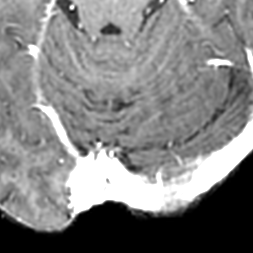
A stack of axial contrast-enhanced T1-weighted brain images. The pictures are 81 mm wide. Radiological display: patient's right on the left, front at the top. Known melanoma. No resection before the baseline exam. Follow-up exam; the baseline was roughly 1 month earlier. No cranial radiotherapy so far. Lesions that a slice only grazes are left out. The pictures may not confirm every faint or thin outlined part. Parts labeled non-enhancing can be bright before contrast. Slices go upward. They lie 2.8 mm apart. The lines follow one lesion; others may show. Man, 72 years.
Slice 1: the lesion has no outline here.
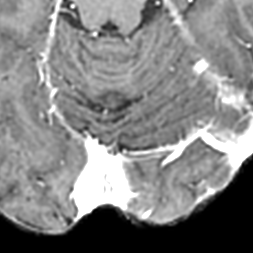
Slice 2: 3 mm.
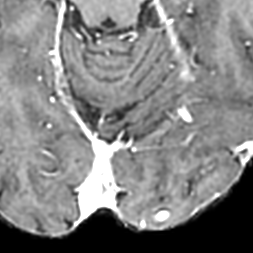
Slice 3: 8 × 5 mm, with a part labeled non-enhancing.
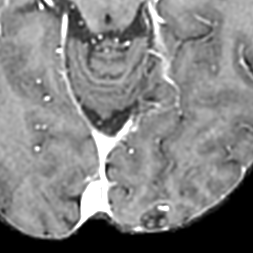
Slice 4: 10 × 5 mm, with a part labeled non-enhancing.
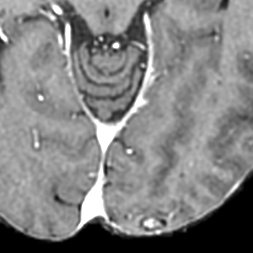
Slice 5: 12 × 7 mm, with a part labeled non-enhancing.
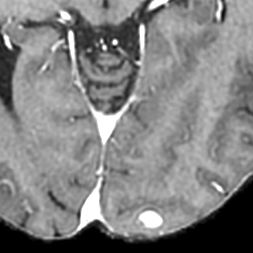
Slice 6: 10 × 8 mm, with a part labeled non-enhancing.
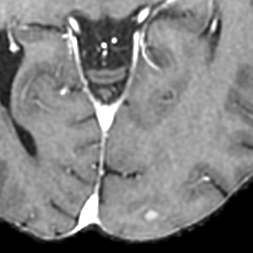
Slice 7: 8 × 7 mm, with a part labeled non-enhancing.
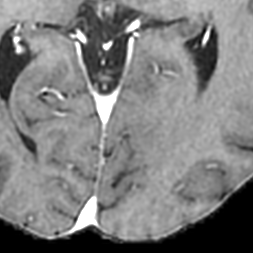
Slice 8: 5 × 5 mm, with a part labeled non-enhancing.
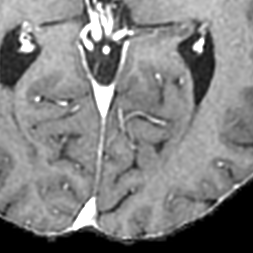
Slice 9: the lesion has no outline here.
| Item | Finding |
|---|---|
| Lesion | lesion in the left occipital lobe |
| Size | 12 × 7 mm axial, 20 mm high, 0.61 mL |
| Part labeled non-enhancing | 95% |